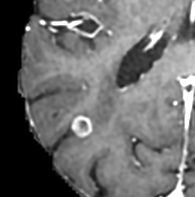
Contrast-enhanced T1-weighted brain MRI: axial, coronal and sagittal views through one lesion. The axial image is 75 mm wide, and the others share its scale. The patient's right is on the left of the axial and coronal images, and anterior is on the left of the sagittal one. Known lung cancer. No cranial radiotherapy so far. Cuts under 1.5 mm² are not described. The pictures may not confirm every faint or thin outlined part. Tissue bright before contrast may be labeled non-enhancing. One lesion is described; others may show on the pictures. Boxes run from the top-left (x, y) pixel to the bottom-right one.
Axial: 9 × 9 mm, box (70, 116) to (94, 138).
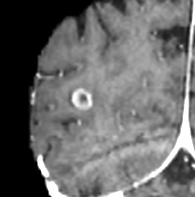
Coronal: 10 × 9 mm, box (70, 87) to (94, 111).
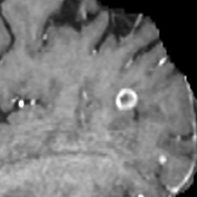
Sagittal: 10 × 9 mm, box (116, 87) to (138, 111).
Findings: The images show a metastasis in the right parieto-occipital region. Overall size: 9 × 9 mm axially, 9 mm craniocaudally; volume 0.35 mL. About 8% of the lesion does not enhance.